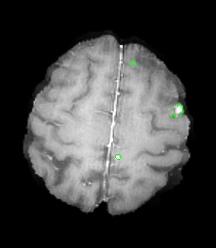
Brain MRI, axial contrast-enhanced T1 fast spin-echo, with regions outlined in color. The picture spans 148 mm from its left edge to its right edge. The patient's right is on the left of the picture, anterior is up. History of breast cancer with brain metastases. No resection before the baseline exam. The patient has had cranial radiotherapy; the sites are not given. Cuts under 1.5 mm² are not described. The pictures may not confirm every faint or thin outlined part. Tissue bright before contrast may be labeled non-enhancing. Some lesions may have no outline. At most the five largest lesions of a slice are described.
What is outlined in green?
There is an enhancing lesion near the midline, measuring 4 mm. In the left frontal lobe there is a faint lesion, 3 mm. In the left frontal lobe there is an enhancing nodule, 10 × 9 mm.